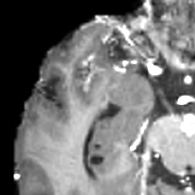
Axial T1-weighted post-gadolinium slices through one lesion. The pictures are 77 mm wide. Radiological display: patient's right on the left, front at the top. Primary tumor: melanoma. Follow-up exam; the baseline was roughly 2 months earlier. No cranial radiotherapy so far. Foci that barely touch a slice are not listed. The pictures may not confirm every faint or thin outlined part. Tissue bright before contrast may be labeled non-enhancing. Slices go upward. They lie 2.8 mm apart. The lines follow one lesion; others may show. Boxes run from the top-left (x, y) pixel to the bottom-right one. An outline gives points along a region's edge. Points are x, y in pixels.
Slice 1: the lesion has no outline here.
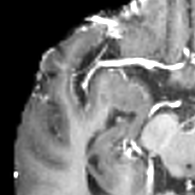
Slice 2: 33 mm from end to end in three parts, faint, parts at box (70, 80) to (78, 104) and box (91, 24) to (99, 30) and box (97, 38) to (102, 44).
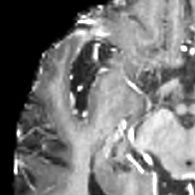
Slice 3: 35 mm from end to end in two parts, parts at box (67, 28) to (90, 51) and box (70, 94) to (78, 115).
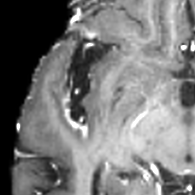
Slice 4: 40 mm from end to end in three parts, parts at box (65, 93) to (71, 104) and outline 66,109 71,111 71,115 79,123 88,124 88,136 83,136 79,129 73,129 65,121 and box (71, 36) to (78, 46).
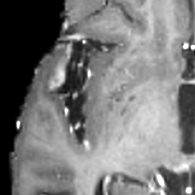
Slice 5: 42 mm from end to end in two parts, parts at outline 67,47 71,49 71,56 65,64 65,81 60,86 50,88 49,80 53,76 54,68 58,65 60,57 67,54 65,52 and box (84, 141) to (90, 150).
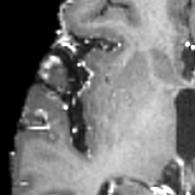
Slice 6: 11 mm long and up to 3 mm thick, box (40, 56) to (60, 79).
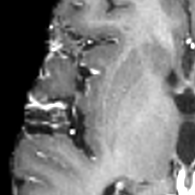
Slice 7: 13 mm from end to end in three parts, parts at box (44, 53) to (54, 62) and box (44, 69) to (49, 79) and box (60, 53) to (66, 58).
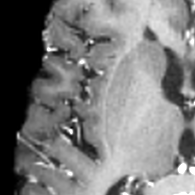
Slice 8: the lesion has no outline here.
There is a thin, surface-based enhancing metastasis over the right frontotemporal region. It extends over 42 mm in the axial plane and 19 mm in height; volume 0.66 mL.